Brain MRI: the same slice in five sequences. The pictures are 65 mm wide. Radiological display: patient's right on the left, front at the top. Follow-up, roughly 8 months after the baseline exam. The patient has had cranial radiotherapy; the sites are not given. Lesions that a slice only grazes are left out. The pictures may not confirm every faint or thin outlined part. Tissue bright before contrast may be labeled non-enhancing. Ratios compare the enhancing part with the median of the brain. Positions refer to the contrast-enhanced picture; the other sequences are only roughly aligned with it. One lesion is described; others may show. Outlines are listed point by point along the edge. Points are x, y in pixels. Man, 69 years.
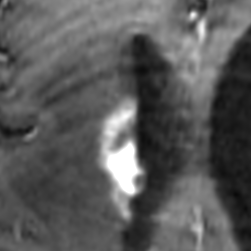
Post-contrast T1-weighted image.
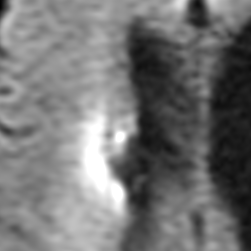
Diffusion-weighted image.
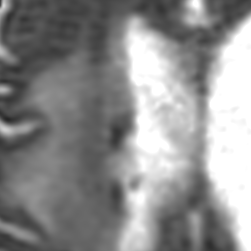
ADC map.
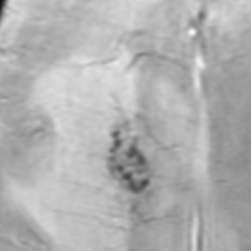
Susceptibility-weighted image.
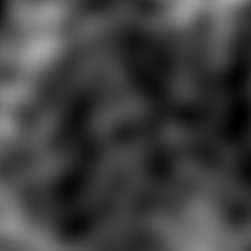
Arterial spin labeling perfusion image.
- In the right cerebral hemisphere there is an enhancing metastasis, 33 × 15 mm. A non-enhancing core lies within it. Position: outline 125,96 139,100 140,116 150,126 148,175 131,223 113,212 107,180 93,164 99,119.
- The ADC of the enhancing part is about 1.3 times that of brain.
- There is no marked susceptibility signal loss in it.
- The ASL signal of the enhancing part is about 0.5 times that of brain.